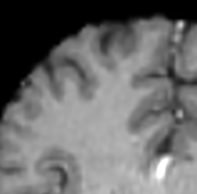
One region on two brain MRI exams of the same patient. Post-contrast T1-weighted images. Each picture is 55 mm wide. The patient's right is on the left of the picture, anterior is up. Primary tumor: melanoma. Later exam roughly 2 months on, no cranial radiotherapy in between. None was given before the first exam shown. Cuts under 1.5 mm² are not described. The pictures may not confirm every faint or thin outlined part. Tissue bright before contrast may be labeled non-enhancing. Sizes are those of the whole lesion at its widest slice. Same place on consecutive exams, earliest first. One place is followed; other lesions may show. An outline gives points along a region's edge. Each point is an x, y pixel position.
First exam: no lesion outlined at this place.
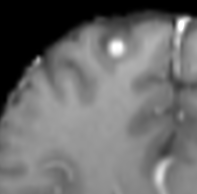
Second exam: 6 × 6 mm, 0.10 mL, outline 113,37 121,37 128,44 128,50 118,60 107,53 107,44.
The images follow a metastasis in the right frontal lobe. On the second exam, it was not there before and measures 6 mm.